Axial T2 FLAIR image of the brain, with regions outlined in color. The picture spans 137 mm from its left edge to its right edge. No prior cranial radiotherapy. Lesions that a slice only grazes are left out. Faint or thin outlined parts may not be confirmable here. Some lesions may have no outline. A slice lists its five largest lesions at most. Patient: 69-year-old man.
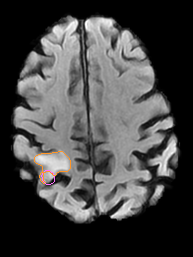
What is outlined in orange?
FLAIR-bright signal (edema), covering 2.9 cm² of this slice.
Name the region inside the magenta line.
There is a metastasis in the right parietal lobe, measuring 10 × 9 mm.